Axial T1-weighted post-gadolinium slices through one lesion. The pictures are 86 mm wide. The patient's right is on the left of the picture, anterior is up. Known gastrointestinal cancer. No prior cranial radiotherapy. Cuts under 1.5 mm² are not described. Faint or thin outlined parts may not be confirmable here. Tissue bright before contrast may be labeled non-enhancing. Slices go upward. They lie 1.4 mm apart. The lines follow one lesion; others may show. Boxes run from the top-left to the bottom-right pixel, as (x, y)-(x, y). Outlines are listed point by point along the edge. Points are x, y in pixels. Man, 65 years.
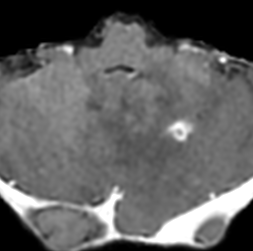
Slice 1: the lesion has no outline here.
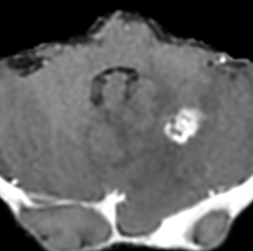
Slice 2: 2 mm, faint, box (137, 141)-(141, 147).
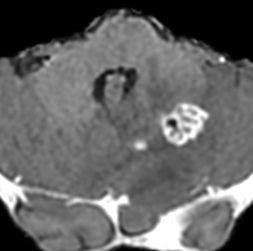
Slice 3: 6 × 5 mm, outline (138, 137) (147, 141) (147, 151) (137, 152) (133, 149) (133, 142).
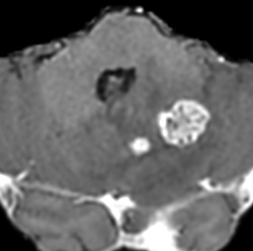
Slice 4: 8 × 6 mm, outline (136, 137) (147, 137) (152, 143) (151, 150) (136, 156) (129, 149) (130, 142).
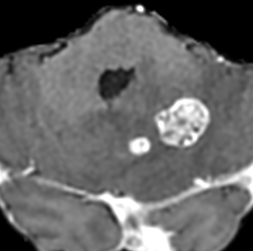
Slice 5: 9 × 8 mm, outline (143, 135) (151, 139) (152, 150) (146, 156) (132, 156) (127, 151) (127, 141).
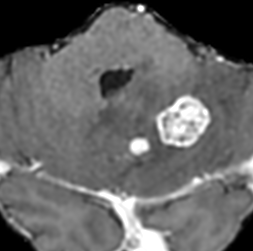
Slice 6: 8 × 8 mm, outline (132, 137) (147, 137) (152, 143) (152, 150) (144, 156) (132, 156) (129, 151).
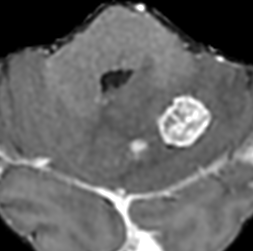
Slice 7: 6 × 5 mm, outline (132, 141) (145, 141) (147, 147) (139, 155) (132, 154).
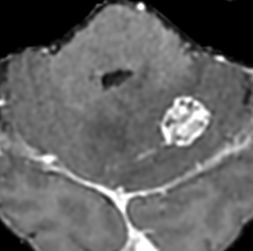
Slice 8: the lesion has no outline here.
Findings: There is an enhancing nodule in the left medial cerebellum. It measures 9 × 8 mm in the axial plane and 8 mm in total height, with a volume of 0.25 mL.